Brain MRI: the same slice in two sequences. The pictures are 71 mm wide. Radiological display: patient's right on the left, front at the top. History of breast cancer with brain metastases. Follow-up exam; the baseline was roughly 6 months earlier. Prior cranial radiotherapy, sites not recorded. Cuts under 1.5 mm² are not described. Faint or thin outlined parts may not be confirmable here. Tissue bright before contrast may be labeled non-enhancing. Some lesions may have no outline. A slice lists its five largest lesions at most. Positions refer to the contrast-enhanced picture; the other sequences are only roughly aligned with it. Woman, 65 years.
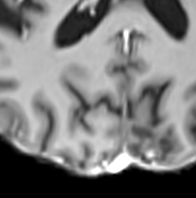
Post-contrast T1-weighted image.
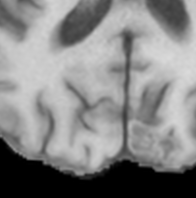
Pre-contrast T1-weighted image.
- There is an enhancing nodule in the left parieto-occipital region, measuring 5 × 4 mm.